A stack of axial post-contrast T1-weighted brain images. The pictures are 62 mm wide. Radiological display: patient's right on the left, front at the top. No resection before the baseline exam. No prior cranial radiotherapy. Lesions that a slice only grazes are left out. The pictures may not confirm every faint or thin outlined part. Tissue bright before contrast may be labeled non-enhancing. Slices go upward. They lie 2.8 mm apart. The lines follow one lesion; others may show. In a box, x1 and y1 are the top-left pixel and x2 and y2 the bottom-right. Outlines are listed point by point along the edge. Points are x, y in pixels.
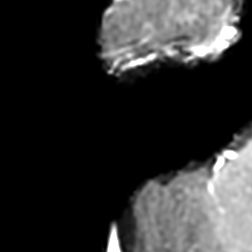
Slice 1: the lesion has no outline here.
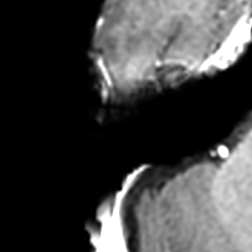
Slice 2: 6 × 3 mm in two parts, parts at box x1=111 y1=65 x2=116 y2=72 and box x1=125 y1=60 x2=136 y2=74.
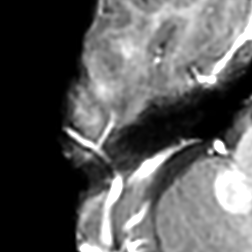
Slice 3: 16 × 11 mm, with a non-enhancing core, outline 112,38 134,44 140,70 123,81 117,94 100,100 93,91 89,68 110,48.
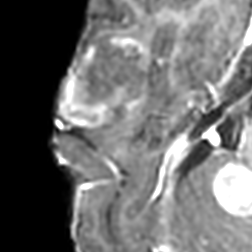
Slice 4: 27 × 19 mm, with a non-enhancing core, outline 112,36 135,36 148,49 140,105 131,112 116,108 107,122 78,128 56,109 62,80 76,71 91,45.
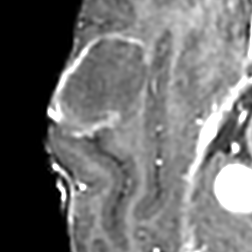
Slice 5: 30 × 21 mm, with a non-enhancing core, outline 110,32 149,45 149,95 114,128 68,137 52,117 58,80 82,44.
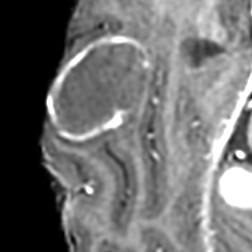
Slice 6: 31 × 21 mm, with a non-enhancing core, outline 101,34 149,45 149,98 120,131 75,147 52,129 52,81.
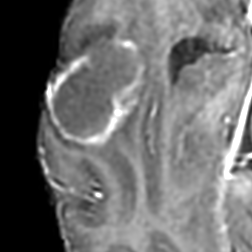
Slice 7: 30 × 21 mm, with a non-enhancing core, outline 117,39 132,39 148,66 139,104 107,145 83,148 54,128 47,100 73,60.
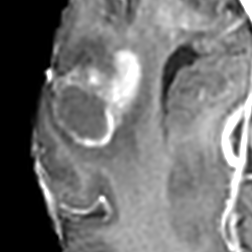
Slice 8: 28 × 20 mm, with a non-enhancing core, outline 121,45 142,60 139,96 109,145 83,148 54,125 53,87 74,65.
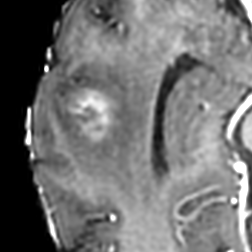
Slice 9: 15 × 13 mm, with a non-enhancing core, outline 81,87 104,88 117,103 110,136 94,145 79,135 62,110 62,103.
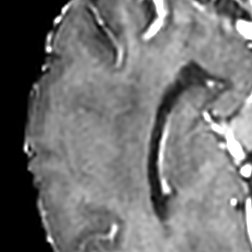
Slice 10: the lesion has no outline here.
- There is a largely non-enhancing metastasis in the right temporal lobe.
- It measures 31 × 21 mm in the axial plane and 21 mm in total height, with a volume of 6.5 mL.
- The non-enhancing core makes up 57% of its volume.